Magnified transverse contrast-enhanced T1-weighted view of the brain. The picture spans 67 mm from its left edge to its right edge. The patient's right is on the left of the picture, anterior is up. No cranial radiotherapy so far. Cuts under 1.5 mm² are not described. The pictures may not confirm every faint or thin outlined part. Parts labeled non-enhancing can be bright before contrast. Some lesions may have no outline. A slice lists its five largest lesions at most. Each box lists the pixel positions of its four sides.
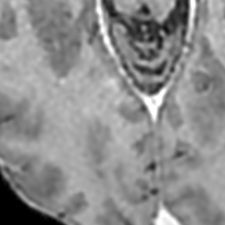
- A lesion, 4 mm, lies near the tentorium on the right. It barely stands out from the surrounding brain here. Location in the picture: box left=106, top=77, right=118, bottom=90.